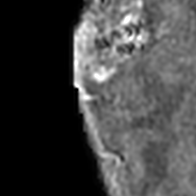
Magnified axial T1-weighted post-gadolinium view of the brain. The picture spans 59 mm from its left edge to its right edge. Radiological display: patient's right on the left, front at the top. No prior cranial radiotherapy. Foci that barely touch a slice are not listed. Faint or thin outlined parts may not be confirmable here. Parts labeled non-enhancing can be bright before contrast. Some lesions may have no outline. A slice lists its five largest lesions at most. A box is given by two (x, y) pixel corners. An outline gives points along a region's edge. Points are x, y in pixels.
- Postoperative cavity in the right frontal lobe, 24 × 17 mm. Position: box (88, 6)-(157, 71).
- Enhancing tissue at the cavity margin, 14 mm long and up to 4 mm thick, lies in the right frontal lobe. Position: outline (121, 53) (129, 53) (130, 59) (123, 62) (106, 83) (97, 86) (89, 79) (89, 67) (95, 71) (100, 67) (107, 68).
- Enhancing tissue at the cavity margin, 11 × 6 mm in two parts in the part shown, lies in the right frontal lobe. In the picture: parts at box (118, 7)-(141, 27) and box (130, 0)-(144, 8).